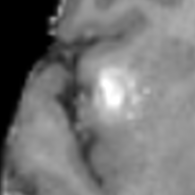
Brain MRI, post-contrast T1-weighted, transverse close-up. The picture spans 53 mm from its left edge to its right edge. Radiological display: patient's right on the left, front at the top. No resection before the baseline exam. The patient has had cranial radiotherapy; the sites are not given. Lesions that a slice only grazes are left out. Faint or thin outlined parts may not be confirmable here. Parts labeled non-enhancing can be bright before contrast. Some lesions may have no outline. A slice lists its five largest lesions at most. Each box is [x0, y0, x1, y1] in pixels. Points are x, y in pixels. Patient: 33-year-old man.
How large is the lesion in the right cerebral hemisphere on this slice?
About 17 × 13 mm.
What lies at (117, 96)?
A metastatic lesion, 17 × 13 mm, lies in the right cerebral hemisphere. It has a part labeled non-enhancing.